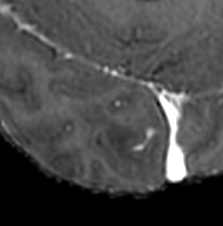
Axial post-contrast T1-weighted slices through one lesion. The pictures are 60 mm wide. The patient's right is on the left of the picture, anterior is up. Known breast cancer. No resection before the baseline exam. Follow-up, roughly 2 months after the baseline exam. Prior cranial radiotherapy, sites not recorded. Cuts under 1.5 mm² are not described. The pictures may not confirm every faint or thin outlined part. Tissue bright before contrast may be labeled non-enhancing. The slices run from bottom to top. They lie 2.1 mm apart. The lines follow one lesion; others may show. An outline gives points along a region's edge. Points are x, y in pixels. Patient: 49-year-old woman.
Slice 1: the lesion has no outline here.
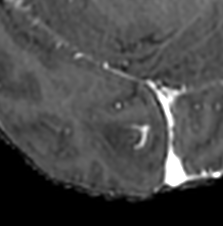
Slice 2: the lesion has no outline here.
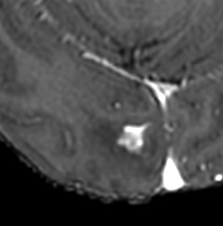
Slice 3: 9 × 8 mm, outline 124,126 142,128 144,146 141,155 116,146 116,139 123,132.
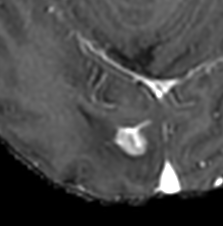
Slice 4: 10 × 9 mm, outline 119,126 142,128 147,150 140,157 130,157 113,143.
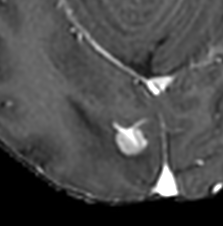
Slice 5: 10 × 9 mm, outline 119,126 140,126 149,146 135,157 119,152 115,144.
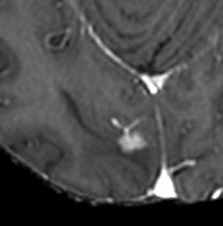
Slice 6: 8 × 7 mm, outline 124,126 142,133 147,140 144,149 125,152 118,145.
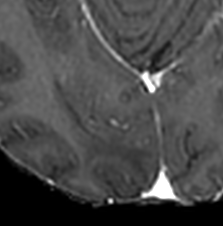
Slice 7: the lesion has no outline here.
The images show an enhancing metastasis in the right occipital lobe. It measures 10 × 9 mm in the axial plane and 10 mm in total height, with a volume of 0.44 mL.